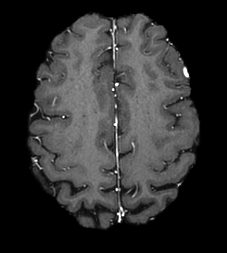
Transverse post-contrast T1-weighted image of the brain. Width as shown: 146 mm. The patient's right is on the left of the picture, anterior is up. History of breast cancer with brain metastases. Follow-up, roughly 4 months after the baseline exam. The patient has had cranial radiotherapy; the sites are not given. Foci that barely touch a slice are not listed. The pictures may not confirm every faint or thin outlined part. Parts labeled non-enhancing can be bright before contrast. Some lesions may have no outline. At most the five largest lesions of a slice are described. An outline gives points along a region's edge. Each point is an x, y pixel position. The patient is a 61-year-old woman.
- A metastasis, 8 × 4 mm, lies at the surface of the left frontal lobe. In the picture: outline 184,67 187,69 189,78 185,78 183,75 182,70.